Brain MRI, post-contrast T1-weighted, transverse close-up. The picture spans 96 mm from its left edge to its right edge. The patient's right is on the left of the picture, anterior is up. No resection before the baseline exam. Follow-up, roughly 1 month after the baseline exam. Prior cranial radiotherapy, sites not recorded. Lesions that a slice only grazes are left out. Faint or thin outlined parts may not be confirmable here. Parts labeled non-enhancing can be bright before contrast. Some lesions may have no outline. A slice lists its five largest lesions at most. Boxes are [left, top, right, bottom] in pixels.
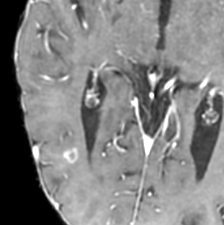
There is a metastasis in the right temporo-occipital region, measuring 8 × 7 mm. In the picture: box [63, 147, 79, 164].